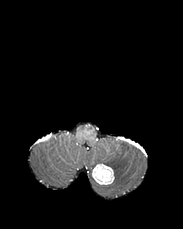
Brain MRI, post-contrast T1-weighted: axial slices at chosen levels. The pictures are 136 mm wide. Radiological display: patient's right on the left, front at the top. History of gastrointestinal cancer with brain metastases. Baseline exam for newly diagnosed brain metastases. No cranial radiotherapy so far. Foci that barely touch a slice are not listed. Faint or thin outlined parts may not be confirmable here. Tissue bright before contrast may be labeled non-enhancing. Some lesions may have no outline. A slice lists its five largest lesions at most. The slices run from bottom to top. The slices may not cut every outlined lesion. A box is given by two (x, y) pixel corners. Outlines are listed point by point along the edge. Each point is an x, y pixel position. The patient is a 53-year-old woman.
Slice 1: Enhancing lesion in the left cerebellar hemisphere, 19 × 16 mm, (103, 174).
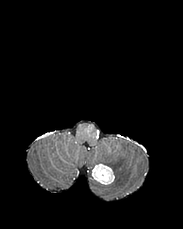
Slice 2: Metastasis in the left cerebellar hemisphere, 19 × 15 mm, (103, 174); faint lesion in the left cerebellar hemisphere, 3 mm, (120, 169).
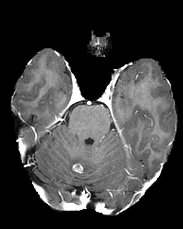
Slice 3: Enhancing nodule in the right medial cerebellum, 10 × 8 mm, (77, 167).
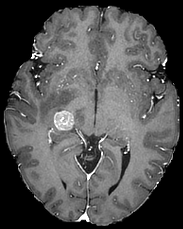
Slice 4: Enhancing metastasis in the right cerebral hemisphere, 18 × 17 mm, (63, 120).
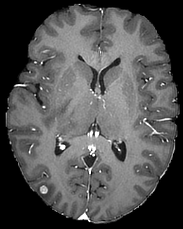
Slice 5: Enhancing nodule in the right parieto-occipital region, 8 × 7 mm, (43, 189).
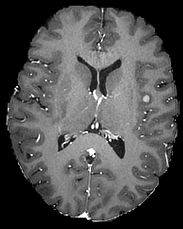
Slice 6: Enhancing metastasis in the left fronto-insular region, 6 × 6 mm, (146, 98).
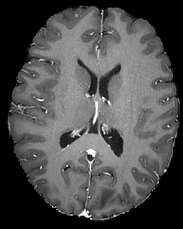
Slice 7: Enhancing nodule in the right frontal lobe, 3 mm, (76, 15).
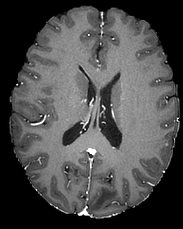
Slice 8: Enhancing nodule in the left parietal lobe, 3 mm, (166, 144).
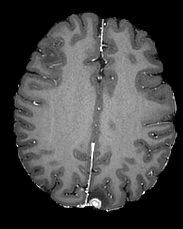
Slice 9: Faint lesion in the right frontal lobe, 3 mm, (52, 55); enhancing lesion in the paramedian parieto-occipital region, 3 mm, (81, 189); enhancing nodule in the paramedian parieto-occipital region, 10 × 8 mm, (95, 202).
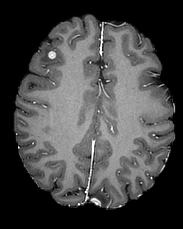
Slice 10: Enhancing metastasis in the right frontal lobe, 8 × 7 mm, (51, 55); enhancing metastasis in the paramedian parieto-occipital region, 9 × 5 mm, (95, 200).
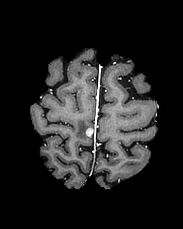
Slice 11: Lesion in the right frontal lobe, 2 mm, (78, 90); enhancing nodule in the right cerebral hemisphere, 8 × 7 mm, (89, 132).
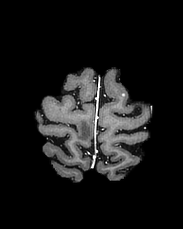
Slice 12: Metastasis in the left frontal lobe, 3 mm, (123, 94).
{"metastases on these slices": 14, "largest by volume": "19 × 16 mm in the left cerebellar hemisphere"}